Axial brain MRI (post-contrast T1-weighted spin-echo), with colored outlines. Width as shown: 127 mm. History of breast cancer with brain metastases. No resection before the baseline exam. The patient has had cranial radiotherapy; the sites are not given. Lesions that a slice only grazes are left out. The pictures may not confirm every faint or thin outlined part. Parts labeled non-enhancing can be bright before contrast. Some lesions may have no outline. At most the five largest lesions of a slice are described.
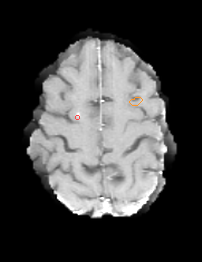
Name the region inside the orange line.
There is a surgical cavity in the left frontal lobe, 8 × 5 mm on this slice.
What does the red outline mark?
A poorly enhancing lesion, 2 mm, lies in the right frontal lobe.